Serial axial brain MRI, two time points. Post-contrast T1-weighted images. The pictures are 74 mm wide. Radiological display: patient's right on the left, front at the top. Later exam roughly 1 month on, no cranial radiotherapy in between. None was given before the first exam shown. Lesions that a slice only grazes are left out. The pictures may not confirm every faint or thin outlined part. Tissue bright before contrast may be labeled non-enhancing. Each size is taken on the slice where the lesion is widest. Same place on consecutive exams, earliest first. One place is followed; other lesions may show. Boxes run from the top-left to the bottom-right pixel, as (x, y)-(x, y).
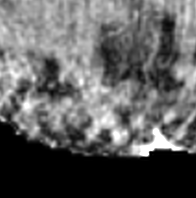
First exam: no lesion outlined at this place.
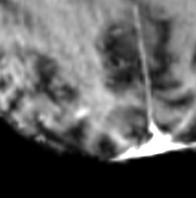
Second exam: 8 × 4 mm, 0.06 mL, box (73, 105)-(90, 118).
Target: a metastasis in the right parietal lobe. On the second exam, it is new, measuring 8 mm.